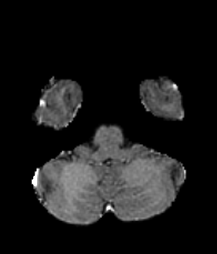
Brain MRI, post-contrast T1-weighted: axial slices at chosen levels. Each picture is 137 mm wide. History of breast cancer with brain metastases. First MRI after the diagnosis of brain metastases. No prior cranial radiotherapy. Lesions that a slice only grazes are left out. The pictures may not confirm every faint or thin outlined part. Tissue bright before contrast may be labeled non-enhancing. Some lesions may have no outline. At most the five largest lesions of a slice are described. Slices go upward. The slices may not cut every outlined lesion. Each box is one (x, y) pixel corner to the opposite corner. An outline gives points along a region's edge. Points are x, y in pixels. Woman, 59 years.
Slice 1: No metastasis recorded here.
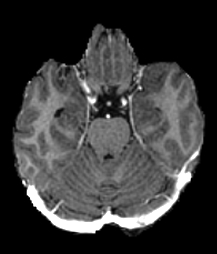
Slice 2: No metastasis is outlined at this level.
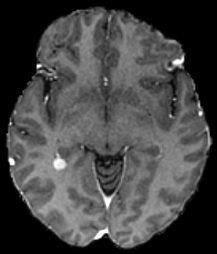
Slice 3: Metastasis in the right cerebral hemisphere, 10 × 9 mm, outline 59,155 59,157 64,159 67,163 66,168 63,170 56,170 52,165 52,160 56,158.
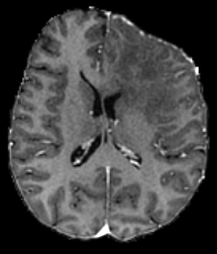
Slice 4: No metastasis recorded here.
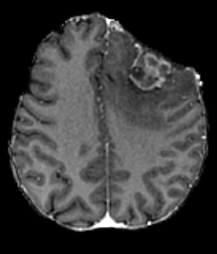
Slice 5: Surgical cavity in the left frontal lobe, 33 × 31 mm; outline 139,46 169,59 174,66 170,68 171,73 166,85 155,94 143,97 130,92 126,84 130,70 140,54.
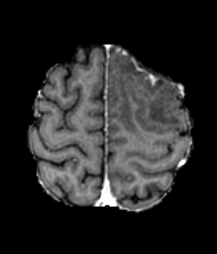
Slice 6: Surgical cavity in the left frontal lobe, 8 × 5 mm; outline 146,72 152,73 157,77 154,81 149,80 145,73.
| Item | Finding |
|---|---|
| Metastasis | single, 10 × 9 mm in the right cerebral hemisphere, 0.37 mL |
| Cavity | in the left frontal lobe, 33 × 32 mm, with no outlined tumor touching it |